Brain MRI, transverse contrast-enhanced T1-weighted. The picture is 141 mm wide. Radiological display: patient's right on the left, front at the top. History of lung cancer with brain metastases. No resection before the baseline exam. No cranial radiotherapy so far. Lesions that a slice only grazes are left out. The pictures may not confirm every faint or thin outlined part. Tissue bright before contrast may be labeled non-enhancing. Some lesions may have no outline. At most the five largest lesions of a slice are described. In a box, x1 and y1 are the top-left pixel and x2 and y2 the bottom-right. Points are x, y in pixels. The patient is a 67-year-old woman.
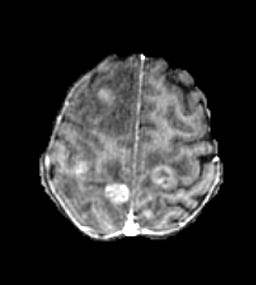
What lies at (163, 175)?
In the left frontoparietal region there is a ring-enhancing lesion, 14 × 14 mm. A non-enhancing core lies within it.
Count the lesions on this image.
Five: 9 × 8 mm in the right frontoparietal region, 11 × 8 mm in the right frontal lobe, 15 × 14 mm in the right frontoparietal region, 6 × 6 mm in the left parietal lobe and 14 × 14 mm in the left frontoparietal region.